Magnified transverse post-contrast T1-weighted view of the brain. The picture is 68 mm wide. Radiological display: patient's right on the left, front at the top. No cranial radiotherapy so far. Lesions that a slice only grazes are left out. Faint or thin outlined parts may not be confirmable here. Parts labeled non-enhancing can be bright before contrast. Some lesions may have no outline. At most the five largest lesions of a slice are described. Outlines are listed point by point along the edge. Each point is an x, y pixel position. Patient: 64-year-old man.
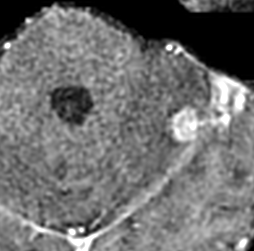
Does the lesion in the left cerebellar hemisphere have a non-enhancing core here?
No non-enhancing core is outlined in it.
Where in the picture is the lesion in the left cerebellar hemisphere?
Outline 183,106 193,107 203,121 198,139 191,143 180,143 173,139 167,127 172,115.